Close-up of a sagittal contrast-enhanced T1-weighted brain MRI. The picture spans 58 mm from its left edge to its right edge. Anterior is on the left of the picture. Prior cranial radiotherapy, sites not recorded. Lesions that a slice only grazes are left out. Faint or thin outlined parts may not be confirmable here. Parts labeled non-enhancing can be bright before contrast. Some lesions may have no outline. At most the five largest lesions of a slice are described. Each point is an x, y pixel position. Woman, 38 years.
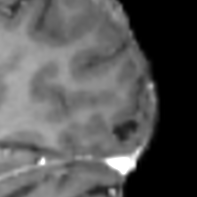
- Postoperative cavity in the right occipital lobe, 8 × 5 mm. Position: (123, 131).